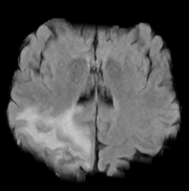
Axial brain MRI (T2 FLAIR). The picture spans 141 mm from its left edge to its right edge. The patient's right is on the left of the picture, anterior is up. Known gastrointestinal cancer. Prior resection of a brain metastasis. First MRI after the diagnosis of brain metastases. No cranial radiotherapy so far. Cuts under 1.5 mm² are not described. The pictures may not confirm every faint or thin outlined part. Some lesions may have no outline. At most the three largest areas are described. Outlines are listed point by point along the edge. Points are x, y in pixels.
Bright signal of 69 × 46 mm borders the surgical cavity in the right frontoparietal region. Extent of the bright signal: outline 72,103 77,108 82,108 81,113 73,117 74,121 79,126 89,129 91,141 90,169 85,169 81,165 75,171 71,171 64,168 62,163 54,164 53,160 57,152 55,150 49,152 46,148 39,147 30,141 27,136 19,132 24,124 15,119 16,113 28,107 38,107 40,112 52,110 50,113 55,116 69,108, leaving out outline 59,134 61,134 61,137 62,138 66,138 67,141 62,141 58,137 and outline 67,152 68,153 71,152 73,155 79,159 75,160 74,164 70,168 66,167 66,159 67,158 65,153.